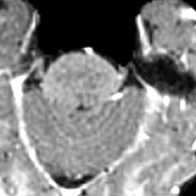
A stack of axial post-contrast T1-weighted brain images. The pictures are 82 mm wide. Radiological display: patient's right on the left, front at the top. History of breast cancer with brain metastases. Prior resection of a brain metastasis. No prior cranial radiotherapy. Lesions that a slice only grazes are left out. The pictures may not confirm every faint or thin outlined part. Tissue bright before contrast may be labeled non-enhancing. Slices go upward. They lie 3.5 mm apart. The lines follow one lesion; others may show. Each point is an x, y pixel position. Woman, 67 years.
Slice 1: the lesion has no outline here.
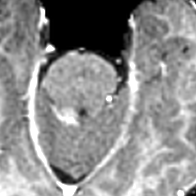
Slice 2: 7 × 6 mm, (67, 111).
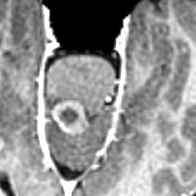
Slice 3: 16 × 14 mm, with a non-enhancing core, (70, 116).
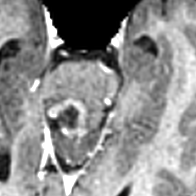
Slice 4: 19 × 16 mm, with a non-enhancing core, (73, 111).
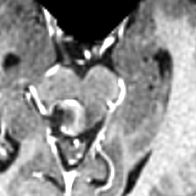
Slice 5: 16 mm long and up to 6 mm thick, (75, 110).
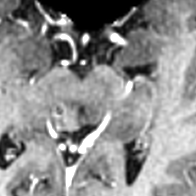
Slice 6: 10 × 6 mm, (68, 116).
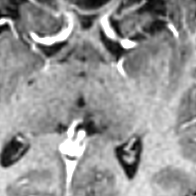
Slice 7: the lesion has no outline here.
{"lesion": "enhancement along the surgical cavity in the brainstem", "size": "19 mm in the axial plane and 17 mm in height, 1.7 mL", "non-enhancing core": "23%"}